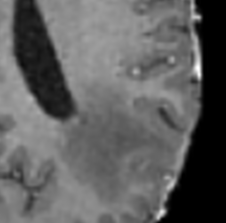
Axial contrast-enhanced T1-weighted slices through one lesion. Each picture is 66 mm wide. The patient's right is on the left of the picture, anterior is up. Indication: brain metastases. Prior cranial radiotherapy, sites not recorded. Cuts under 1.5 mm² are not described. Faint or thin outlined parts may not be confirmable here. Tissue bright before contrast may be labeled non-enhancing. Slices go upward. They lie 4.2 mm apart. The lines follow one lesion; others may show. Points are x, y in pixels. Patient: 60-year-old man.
Slice 1: the lesion has no outline here.
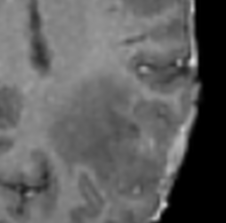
Slice 2: 8 × 6 mm, faint, (141, 146).
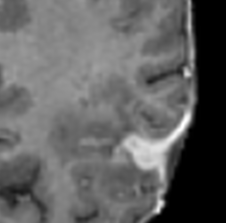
Slice 3: 25 mm long and up to 10 mm thick, (146, 153).
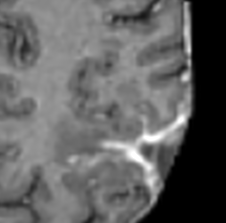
Slice 4: 36 mm from end to end in three parts, parts at (74, 157) and (98, 158) and (129, 150).
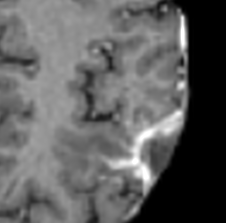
Slice 5: 25 mm long and up to 4 mm thick, (133, 162).
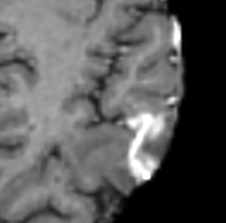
Slice 6: 20 mm long and up to 6 mm thick, (145, 122).
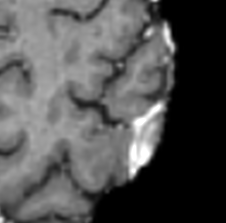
Slice 7: 21 mm long and up to 4 mm thick, (138, 122).
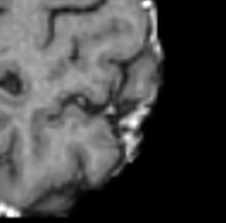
Slice 8: the lesion has no outline here.
- The images show enhancement along the surgical cavity over the left parietal region.
- It extends over 36 mm in the axial plane and 25 mm in height; volume 2.4 mL.